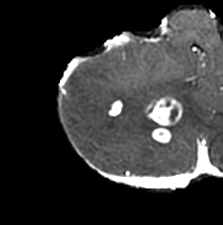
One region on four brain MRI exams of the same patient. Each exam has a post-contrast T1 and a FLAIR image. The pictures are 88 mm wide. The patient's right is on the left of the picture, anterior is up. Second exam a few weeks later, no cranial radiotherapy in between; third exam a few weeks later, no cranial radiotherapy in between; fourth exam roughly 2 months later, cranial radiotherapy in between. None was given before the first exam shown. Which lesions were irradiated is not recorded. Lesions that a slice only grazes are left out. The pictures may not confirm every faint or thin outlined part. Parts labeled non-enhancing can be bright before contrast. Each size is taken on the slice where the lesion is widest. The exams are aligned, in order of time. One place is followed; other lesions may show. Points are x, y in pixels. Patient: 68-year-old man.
First exam: 8 × 5 mm, 0.10 mL, (116, 108).
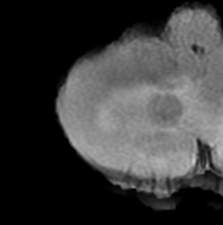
First exam, FLAIR: edema 52 × 32 mm at this level.
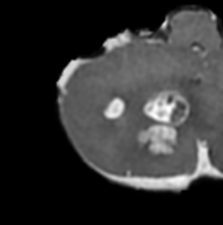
Second exam: 10 × 9 mm, 0.27 mL, (116, 107).
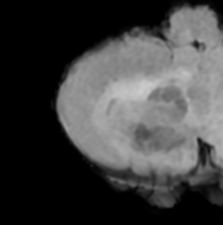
Second exam, FLAIR: edema 54 × 44 mm at this level.
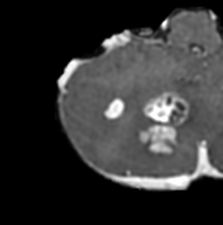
Third exam: 11 × 8 mm, 0.22 mL, (115, 109).
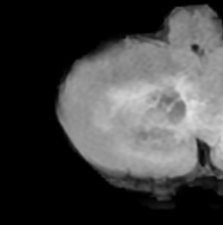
Third exam, FLAIR: edema 53 × 41 mm at this level.
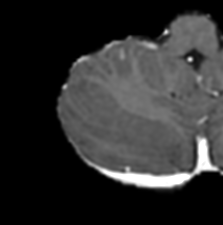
Fourth exam: no lesion outlined at this place.
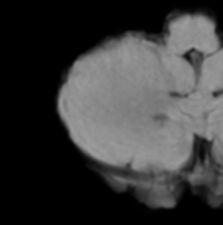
Fourth exam, FLAIR image.
Target: a metastasis in the right cerebellar hemisphere. On the second exam, it is larger: 10 mm, previously 8 mm (volume 0.10 to 0.27 mL). On the third exam, it measures 11 mm against 10 mm before (volume 0.27 to 0.22 mL). On the fourth exam, it has no outline now; it measured 11 mm.